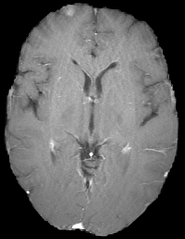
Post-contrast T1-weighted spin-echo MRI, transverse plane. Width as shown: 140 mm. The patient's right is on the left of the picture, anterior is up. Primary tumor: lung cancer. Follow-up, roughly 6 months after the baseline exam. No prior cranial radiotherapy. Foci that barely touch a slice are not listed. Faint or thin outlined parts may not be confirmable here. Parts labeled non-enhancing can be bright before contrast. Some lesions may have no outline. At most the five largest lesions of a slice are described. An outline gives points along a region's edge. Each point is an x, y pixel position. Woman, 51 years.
- A resection cavity of 7 × 5 mm lies in the left frontal lobe. Position: outline (160, 51) (163, 52) (163, 58) (155, 56).